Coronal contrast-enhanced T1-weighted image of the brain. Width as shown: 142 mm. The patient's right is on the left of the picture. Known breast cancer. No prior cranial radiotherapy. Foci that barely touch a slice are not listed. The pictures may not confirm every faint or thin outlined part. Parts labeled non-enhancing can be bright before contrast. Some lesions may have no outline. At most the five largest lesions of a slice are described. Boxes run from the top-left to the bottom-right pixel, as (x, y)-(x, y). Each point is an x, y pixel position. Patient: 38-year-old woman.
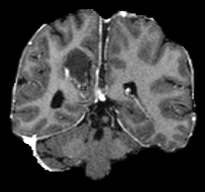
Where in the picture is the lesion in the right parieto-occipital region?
Box (65, 67)-(71, 78).
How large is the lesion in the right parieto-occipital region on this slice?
About 8 × 4 mm.
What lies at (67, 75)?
There is enhancement along the surgical cavity in the right parieto-occipital region, measuring 8 × 4 mm.